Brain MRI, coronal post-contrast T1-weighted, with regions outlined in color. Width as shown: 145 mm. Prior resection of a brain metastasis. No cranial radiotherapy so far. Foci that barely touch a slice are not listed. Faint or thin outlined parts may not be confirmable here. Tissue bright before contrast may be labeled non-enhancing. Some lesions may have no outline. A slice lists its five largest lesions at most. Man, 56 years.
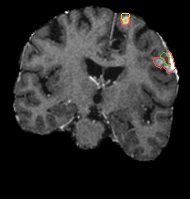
Red: tumor; yellow: non-enhancing core; green: surgical cavity.
Findings: A resection cavity of 10 × 5 mm lies in the left frontal lobe. An enhancing nodule in the left frontal lobe measures 10 × 8 mm. It enhances as a rim around a non-enhancing center. Enhancing tissue at the cavity margin, 18 mm long and up to 7 mm thick, lies in the left frontal lobe.